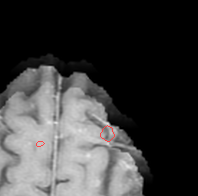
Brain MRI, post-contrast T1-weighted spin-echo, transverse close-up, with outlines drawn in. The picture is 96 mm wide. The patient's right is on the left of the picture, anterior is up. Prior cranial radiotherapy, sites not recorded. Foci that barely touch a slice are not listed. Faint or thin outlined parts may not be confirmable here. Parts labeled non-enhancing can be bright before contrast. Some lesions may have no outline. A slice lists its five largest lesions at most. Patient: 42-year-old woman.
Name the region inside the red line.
A lesion, 4 mm, lies in the right frontal lobe. Its enhancement is faint at this level. A faint lesion, 7 × 6 mm, lies in the left frontal lobe.